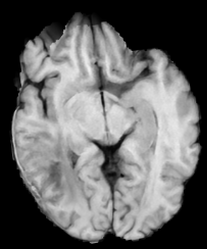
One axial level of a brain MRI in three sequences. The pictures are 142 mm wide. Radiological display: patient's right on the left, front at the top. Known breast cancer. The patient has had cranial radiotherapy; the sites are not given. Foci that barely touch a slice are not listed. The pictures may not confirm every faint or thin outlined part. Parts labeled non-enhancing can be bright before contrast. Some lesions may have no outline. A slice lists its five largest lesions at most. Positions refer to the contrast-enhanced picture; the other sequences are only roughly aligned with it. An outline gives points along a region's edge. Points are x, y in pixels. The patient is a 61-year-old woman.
Pre-contrast T1-weighted image.
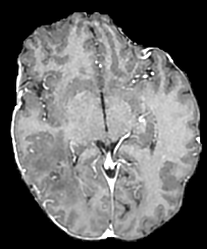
Post-contrast T1-weighted image.
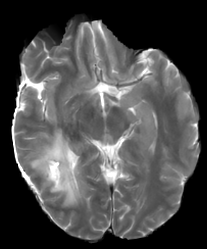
T2-weighted image.
There is a surgical cavity in the right temporal lobe, 11 × 8 mm on this slice. T2/FLAIR-bright signal of 55 × 32 mm, edema or treatment change, borders it. Position: outline (55, 162) (58, 163) (58, 169) (60, 172) (59, 178) (53, 178) (50, 175) (50, 167). There is enhancement along the surgical cavity in the right cerebral hemisphere, measuring 7 × 4 mm. It barely stands out from the surrounding brain here. The bright signal around the cavity reaches it. Position: outline (62, 161) (64, 162) (64, 167) (62, 168) (61, 171) (59, 171) (58, 170) (58, 166) (61, 164).